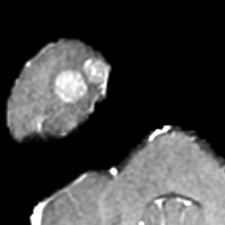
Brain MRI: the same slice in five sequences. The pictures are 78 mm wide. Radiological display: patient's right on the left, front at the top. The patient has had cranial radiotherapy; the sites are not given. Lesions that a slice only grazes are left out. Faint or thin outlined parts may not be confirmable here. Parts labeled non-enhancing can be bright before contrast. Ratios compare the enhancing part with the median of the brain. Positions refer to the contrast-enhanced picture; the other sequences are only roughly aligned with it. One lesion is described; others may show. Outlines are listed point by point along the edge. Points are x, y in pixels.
T1-weighted post-gadolinium image.
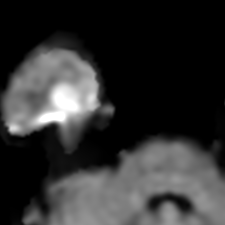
Diffusion-weighted image.
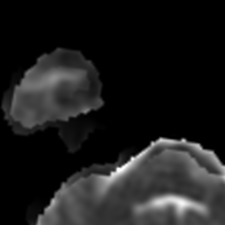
ADC map.
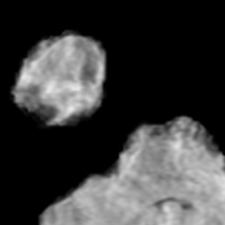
Susceptibility-weighted image.
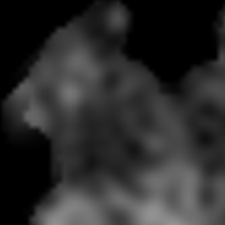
ASL perfusion image.
In the right temporal lobe there is an enhancing mass, 21 × 12 mm. Position: outline 93,56 107,65 105,80 100,85 88,84 86,97 76,103 61,101 54,94 56,75 62,70 77,70 81,73 85,60. The ADC of the enhancing part is about 0.7 times that of brain. The ASL signal of the enhancing part is about 1.0 times that of brain.